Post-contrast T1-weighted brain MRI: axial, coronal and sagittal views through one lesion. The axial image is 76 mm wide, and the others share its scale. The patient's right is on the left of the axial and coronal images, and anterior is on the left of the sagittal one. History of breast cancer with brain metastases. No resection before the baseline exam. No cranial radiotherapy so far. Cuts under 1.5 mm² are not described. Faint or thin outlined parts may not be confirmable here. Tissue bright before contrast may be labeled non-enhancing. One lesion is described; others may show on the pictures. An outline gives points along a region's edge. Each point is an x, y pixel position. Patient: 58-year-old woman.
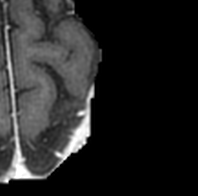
Axial: 30 × 8 mm, outline 91,86 95,89 95,95 91,100 91,136 86,138 85,146 78,153 73,153 65,160 62,159 62,153 85,117 85,100 89,95.
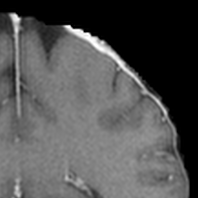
Coronal: 31 mm long and up to 4 mm thick, outline 65,25 70,25 75,29 82,29 85,32 89,32 96,37 99,41 105,40 105,45 122,58 124,65 130,72 125,73 113,58 111,58 106,53 103,53 95,49 88,40 83,40 78,36 75,36 70,33 64,27.
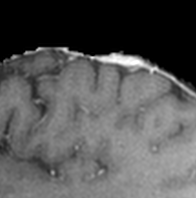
Sagittal: 24 mm long and up to 5 mm thick, outline 111,53 138,56 150,67 105,64 96,58 89,58.
The images show a plaque-like enhancing deposit over the left frontoparietal region. It extends over 30 mm in the axial plane and 18 mm in height; volume 1.3 mL.